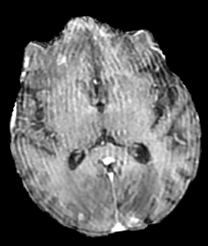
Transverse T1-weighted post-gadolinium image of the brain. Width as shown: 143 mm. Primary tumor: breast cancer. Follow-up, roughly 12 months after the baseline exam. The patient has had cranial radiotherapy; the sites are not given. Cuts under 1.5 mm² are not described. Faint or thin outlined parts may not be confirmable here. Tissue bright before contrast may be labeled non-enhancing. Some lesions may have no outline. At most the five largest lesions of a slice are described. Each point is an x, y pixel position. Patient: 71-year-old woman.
This slice shows three metastases. In the right frontal lobe there is an enhancing nodule, 8 × 8 mm. Position: (61, 59). There is an enhancing metastasis in the right parieto-occipital region, measuring 6 × 5 mm. Position: (80, 215). An enhancing lesion, 10 × 8 mm, lies in the left parieto-occipital region. In the picture: (131, 220).